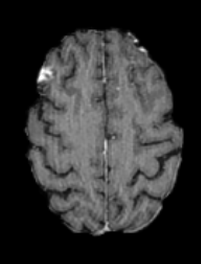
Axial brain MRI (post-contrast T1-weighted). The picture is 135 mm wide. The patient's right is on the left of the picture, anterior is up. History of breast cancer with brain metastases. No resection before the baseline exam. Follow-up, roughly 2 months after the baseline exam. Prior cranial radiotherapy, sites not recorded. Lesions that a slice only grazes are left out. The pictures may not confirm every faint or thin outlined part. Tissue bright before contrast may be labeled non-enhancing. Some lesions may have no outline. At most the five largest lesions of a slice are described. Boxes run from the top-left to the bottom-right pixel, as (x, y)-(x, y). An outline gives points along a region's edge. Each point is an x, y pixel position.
Two lesions are outlined on this slice. An enhancing lesion, 15 × 10 mm, lies in the right frontal lobe. It is partly non-enhancing. Position: outline (48, 66) (53, 66) (50, 69) (53, 78) (48, 82) (37, 82) (40, 70). A lesion, 3 mm, lies in the left frontal lobe. It barely stands out from the surrounding brain here. Location in the picture: box (116, 87)-(119, 91).